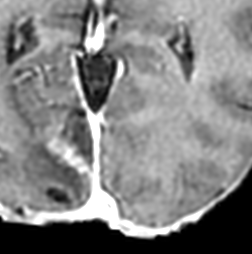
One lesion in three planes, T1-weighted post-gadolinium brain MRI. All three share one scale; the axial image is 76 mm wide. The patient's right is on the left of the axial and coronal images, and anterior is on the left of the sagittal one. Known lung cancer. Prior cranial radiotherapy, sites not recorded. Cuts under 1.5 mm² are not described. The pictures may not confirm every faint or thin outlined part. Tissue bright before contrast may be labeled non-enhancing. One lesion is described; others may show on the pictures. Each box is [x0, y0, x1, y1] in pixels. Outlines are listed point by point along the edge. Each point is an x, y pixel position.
Axial: 14 mm long and up to 5 mm thick, outline 59,131 60,137 73,146 74,151 83,158 85,171 62,164 47,147 46,142.
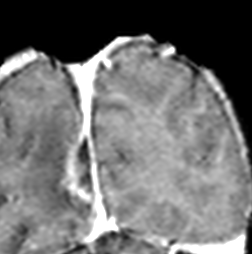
Coronal: 18 mm long and up to 6 mm thick, box [60, 144, 91, 202].
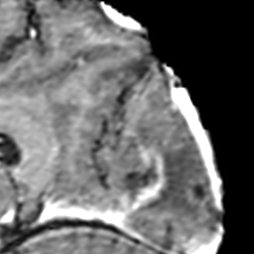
Sagittal: 21 mm long and up to 6 mm thick, outline 148,144 153,144 165,157 167,184 162,194 152,202 138,209 124,209 121,202 134,198 142,188 157,179 155,169 141,161 141,149.
{"lesion": "enhancing tissue at the cavity margin in the right parieto-occipital region", "size": "14 mm in the axial plane and 21 mm in height, 0.65 mL"}